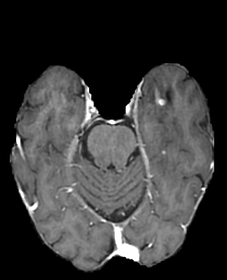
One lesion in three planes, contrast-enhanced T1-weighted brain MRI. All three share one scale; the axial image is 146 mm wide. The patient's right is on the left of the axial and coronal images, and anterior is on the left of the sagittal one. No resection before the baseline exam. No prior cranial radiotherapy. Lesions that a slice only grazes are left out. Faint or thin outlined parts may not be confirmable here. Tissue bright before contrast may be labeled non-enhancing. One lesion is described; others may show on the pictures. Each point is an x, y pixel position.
Axial: 6 × 5 mm, (161, 102).
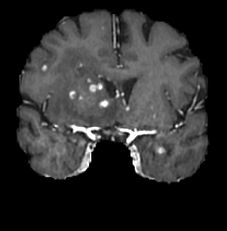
Coronal: 5 × 5 mm, (161, 150).
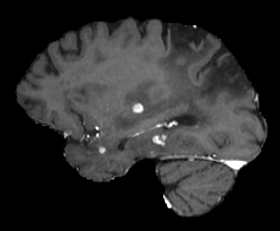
Sagittal: 5 × 5 mm, (102, 150).
The images show an enhancing nodule in the left temporal lobe. It measures 6 × 5 mm in the axial plane and 5 mm in total height, with a volume of 0.06 mL.